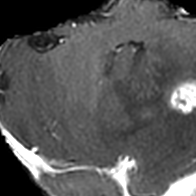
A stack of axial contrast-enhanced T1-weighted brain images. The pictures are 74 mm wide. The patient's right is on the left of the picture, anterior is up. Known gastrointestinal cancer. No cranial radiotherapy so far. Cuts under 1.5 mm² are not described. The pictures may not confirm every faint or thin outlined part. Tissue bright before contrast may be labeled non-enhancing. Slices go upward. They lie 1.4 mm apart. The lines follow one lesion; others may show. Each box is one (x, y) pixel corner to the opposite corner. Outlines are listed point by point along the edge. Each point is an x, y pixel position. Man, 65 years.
Slice 1: the lesion has no outline here.
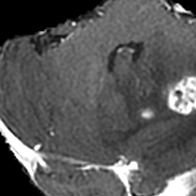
Slice 2: 6 × 5 mm, outline 143,108 152,108 154,117 152,119 142,119 139,116.
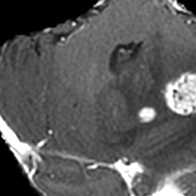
Slice 3: 8 × 7 mm, outline 142,106 154,108 157,112 158,116 153,122 141,122 138,111.
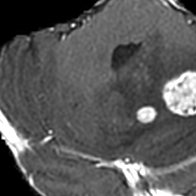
Slice 4: 9 × 8 mm, outline 141,106 154,106 156,108 158,116 153,123 145,125 136,119 136,108.
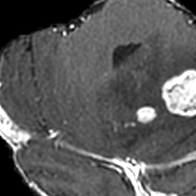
Slice 5: 9 × 8 mm, outline 141,106 152,106 157,112 158,116 153,122 143,125 136,121 136,109.
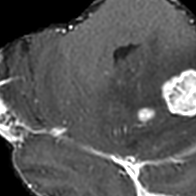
Slice 6: 7 × 6 mm, outline 141,108 151,108 154,111 154,117 146,123 142,123 137,117.
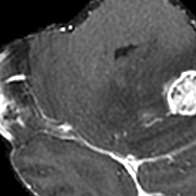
Slice 7: 3 mm, box (142, 113) to (150, 117).
The images show a metastasis in the cerebellum near the midline. It measures 9 × 8 mm in the axial plane and 8 mm in total height, with a volume of 0.26 mL.